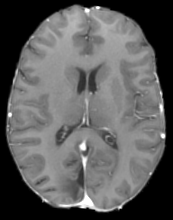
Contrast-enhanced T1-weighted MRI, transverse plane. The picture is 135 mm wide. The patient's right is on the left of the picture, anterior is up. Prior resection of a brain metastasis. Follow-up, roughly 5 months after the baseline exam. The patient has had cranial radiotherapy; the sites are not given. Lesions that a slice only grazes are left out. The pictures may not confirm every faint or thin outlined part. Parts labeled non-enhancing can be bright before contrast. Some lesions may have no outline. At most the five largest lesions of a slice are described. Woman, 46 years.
- There is a surgical cavity in the paramedian parieto-occipital region, 14 × 7 mm on this slice.